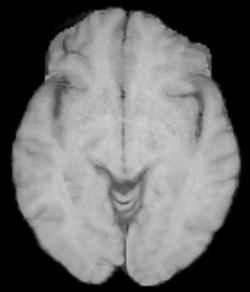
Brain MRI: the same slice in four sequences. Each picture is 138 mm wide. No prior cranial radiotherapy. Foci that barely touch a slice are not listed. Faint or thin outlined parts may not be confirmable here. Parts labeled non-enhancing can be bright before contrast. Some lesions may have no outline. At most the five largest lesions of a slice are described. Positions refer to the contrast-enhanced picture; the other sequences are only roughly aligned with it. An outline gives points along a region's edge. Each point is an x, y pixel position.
Pre-contrast T1-weighted image.
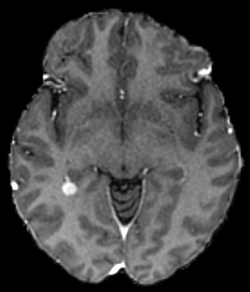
Post-contrast T1-weighted image.
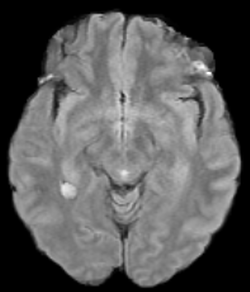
FLAIR image.
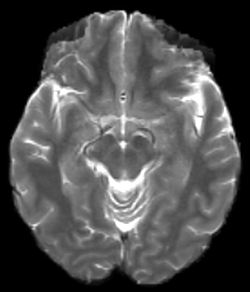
T2-weighted image.
- An enhancing lesion in the right cerebral hemisphere measures 10 × 9 mm. Edema of 10 × 5 mm is outlined next to it on this slice. Location in the picture: outline 67,178 70,182 76,184 77,186 77,192 74,195 64,195 63,191 61,190 61,184 66,181.